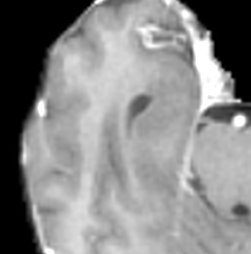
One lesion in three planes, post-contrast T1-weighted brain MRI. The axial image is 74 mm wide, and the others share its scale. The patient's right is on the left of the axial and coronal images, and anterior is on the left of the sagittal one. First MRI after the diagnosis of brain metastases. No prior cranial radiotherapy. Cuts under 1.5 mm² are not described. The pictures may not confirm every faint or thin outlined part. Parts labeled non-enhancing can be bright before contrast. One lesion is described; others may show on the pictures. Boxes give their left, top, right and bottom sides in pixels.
Axial: 6 × 4 mm, faint, box left=64, top=54, right=80, bottom=69.
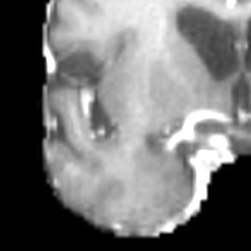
Coronal: 5 mm, faint, box left=66, top=162, right=80, bottom=176.
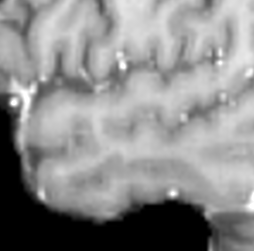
Sagittal: 4 mm, box left=54, top=166, right=66, bottom=176.
The images show an enhancing metastasis in the right temporal lobe. Overall size: 6 × 4 mm axially, 4 mm craniocaudally; volume 0.02 mL.